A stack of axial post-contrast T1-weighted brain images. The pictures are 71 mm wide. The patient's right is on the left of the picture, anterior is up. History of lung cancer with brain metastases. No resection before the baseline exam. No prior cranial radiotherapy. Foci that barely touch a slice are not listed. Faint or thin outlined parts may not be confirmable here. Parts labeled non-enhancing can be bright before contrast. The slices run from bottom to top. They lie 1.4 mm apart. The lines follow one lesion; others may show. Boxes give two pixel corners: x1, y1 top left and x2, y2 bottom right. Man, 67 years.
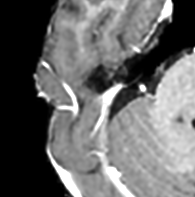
Slice 1: the lesion has no outline here.
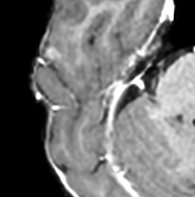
Slice 2: 5 × 4 mm, box x1=46 y1=47 x2=59 y2=59.
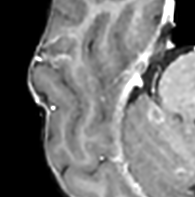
Slice 3: 15 × 12 mm, with a non-enhancing core, box x1=42 y1=34 x2=80 y2=68.
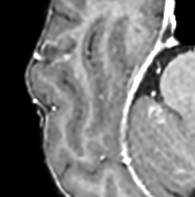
Slice 4: 15 × 11 mm, with a non-enhancing core, box x1=41 y1=34 x2=80 y2=66.
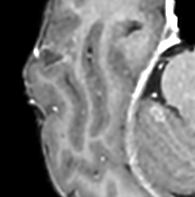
Slice 5: 16 × 12 mm in two parts, with a non-enhancing core, parts at box x1=41 y1=43 x2=70 y2=67 and box x1=65 y1=38 x2=76 y2=51.
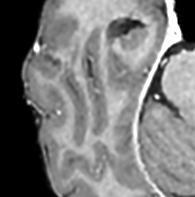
Slice 6: 8 × 5 mm, with a non-enhancing core, box x1=44 y1=51 x2=66 y2=65.
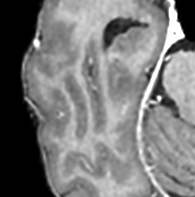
Slice 7: 4 mm, faint, box x1=51 y1=57 x2=63 y2=63.
The images show a ring-enhancing metastasis in the right temporal lobe. It measures 16 × 12 mm in the axial plane and 8 mm in total height, with a volume of 0.47 mL. About 59% of the lesion does not enhance.